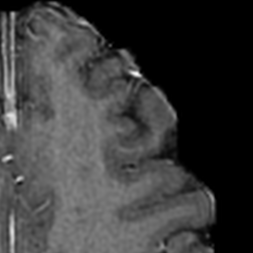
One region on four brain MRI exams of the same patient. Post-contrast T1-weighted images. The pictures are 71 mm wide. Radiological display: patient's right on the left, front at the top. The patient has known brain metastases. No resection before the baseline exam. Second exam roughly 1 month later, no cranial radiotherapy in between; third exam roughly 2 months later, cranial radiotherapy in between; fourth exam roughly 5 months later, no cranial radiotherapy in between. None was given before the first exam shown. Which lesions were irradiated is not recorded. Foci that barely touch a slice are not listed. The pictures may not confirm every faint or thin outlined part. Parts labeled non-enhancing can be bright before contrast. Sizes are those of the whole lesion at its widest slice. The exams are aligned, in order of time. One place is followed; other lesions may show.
First exam: no lesion outlined at this place.
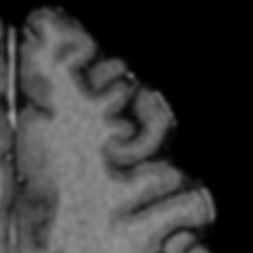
Second exam: no lesion outlined at this place.
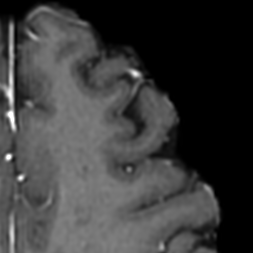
Third exam: no lesion outlined at this place.
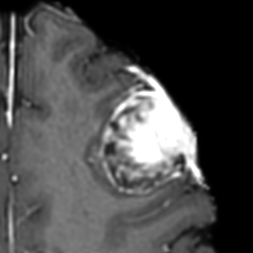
Fourth exam: 46 × 21 mm, 12 mL.
The images follow a metastasis in the left frontal lobe. On the second exam, it has no outline yet. On the third exam, it has no outline yet. On the fourth exam, it was not there before and measures 46 mm.